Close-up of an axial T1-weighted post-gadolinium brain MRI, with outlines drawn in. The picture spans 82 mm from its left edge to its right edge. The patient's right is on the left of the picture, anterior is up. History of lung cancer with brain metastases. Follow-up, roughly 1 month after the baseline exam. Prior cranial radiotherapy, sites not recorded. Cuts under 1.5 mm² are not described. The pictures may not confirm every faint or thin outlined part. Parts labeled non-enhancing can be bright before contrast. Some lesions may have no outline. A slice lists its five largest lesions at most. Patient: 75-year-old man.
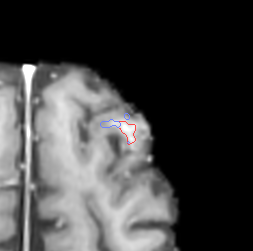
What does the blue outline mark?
The non-enhancing core, 6 × 2 mm.
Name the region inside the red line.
A sheet-like enhancing lesion over the left frontal region measures 12 mm from end to end in two parts. It has a non-enhancing center.